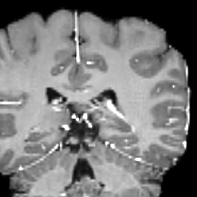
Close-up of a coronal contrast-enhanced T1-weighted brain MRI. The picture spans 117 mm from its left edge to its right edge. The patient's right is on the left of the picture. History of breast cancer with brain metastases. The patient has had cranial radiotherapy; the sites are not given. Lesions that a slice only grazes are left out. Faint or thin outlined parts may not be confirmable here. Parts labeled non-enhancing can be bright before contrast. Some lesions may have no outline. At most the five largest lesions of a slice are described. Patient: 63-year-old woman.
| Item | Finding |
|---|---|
| Lesion 1 | sheet-like enhancing lesion over the left cerebral hemisphere, 42 mm from end to end in three parts |